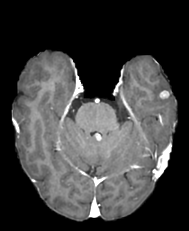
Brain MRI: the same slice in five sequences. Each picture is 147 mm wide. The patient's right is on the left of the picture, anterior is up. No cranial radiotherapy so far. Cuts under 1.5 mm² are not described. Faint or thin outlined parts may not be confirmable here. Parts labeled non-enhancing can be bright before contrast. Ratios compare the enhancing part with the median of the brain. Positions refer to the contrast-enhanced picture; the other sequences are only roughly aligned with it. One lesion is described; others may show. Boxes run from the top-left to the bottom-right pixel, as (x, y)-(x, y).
Contrast-enhanced T1-weighted image.
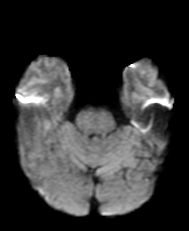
Diffusion-weighted image.
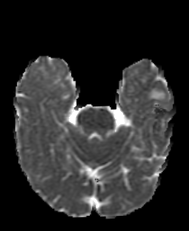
ADC map.
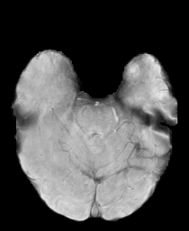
Susceptibility-weighted image.
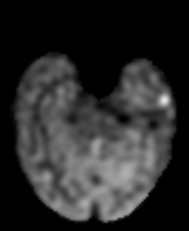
Arterial spin labeling perfusion image.
{"lesion": "metastasis in the left temporal lobe, 10 × 8 mm; box (159, 89)-(170, 100)", "ADC": "ratio 1.4", "susceptibility": "no marked signal loss", "perfusion": "ratio 1.5"}